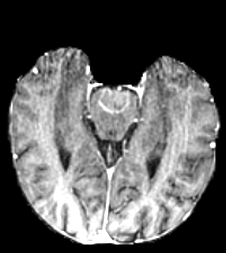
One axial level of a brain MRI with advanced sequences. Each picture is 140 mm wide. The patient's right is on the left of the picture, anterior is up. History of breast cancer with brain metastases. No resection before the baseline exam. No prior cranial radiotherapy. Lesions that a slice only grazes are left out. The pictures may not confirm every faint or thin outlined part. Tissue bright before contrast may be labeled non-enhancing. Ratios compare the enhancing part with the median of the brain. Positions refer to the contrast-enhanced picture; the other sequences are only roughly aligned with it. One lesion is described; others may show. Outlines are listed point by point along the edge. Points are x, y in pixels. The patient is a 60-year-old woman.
Contrast-enhanced T1-weighted image.
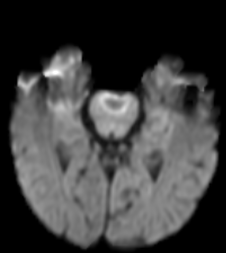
Diffusion-weighted image.
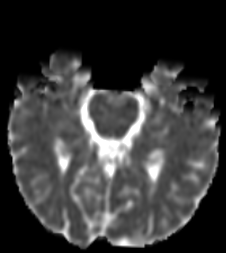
ADC map.
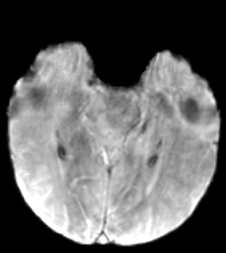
Susceptibility-weighted image.
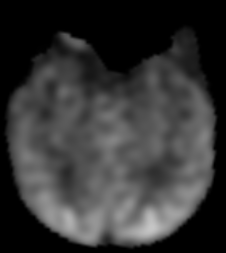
Arterial spin labeling perfusion image.
Findings: A ring-enhancing lesion in the brainstem measures 19 × 15 mm. It is ring-enhancing. Position: outline 105,88 117,91 118,93 123,94 125,95 126,98 128,98 128,107 125,108 123,113 118,114 106,113 98,105 98,99. The ADC of the enhancing part is about 1.0 times that of brain. There is no marked susceptibility signal loss in it. The ASL signal of the enhancing part is about 0.9 times that of brain.